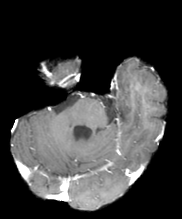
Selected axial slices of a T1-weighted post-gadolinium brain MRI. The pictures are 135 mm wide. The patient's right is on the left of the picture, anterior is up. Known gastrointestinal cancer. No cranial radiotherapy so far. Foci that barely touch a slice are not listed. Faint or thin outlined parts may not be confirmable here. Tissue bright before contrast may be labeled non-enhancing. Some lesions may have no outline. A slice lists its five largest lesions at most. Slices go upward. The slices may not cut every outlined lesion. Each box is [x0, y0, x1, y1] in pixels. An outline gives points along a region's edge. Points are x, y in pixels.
Slice 1: No metastasis recorded here.
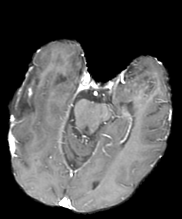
Slice 2: Enhancing tissue at the cavity margin in the right temporal lobe, 9 × 4 mm; surgical cavity in the right temporal lobe, 13 × 4 mm.
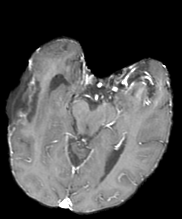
Slice 3: Enhancing tissue at the cavity margin in the right temporal lobe, 7 × 4 mm; surgical cavity in the right temporal lobe, 32 × 8 mm.
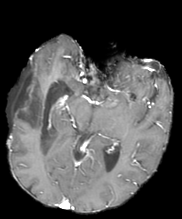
Slice 4: Surgical cavity in the right temporal lobe, 36 × 19 mm.
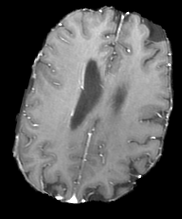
Slice 5: No metastasis recorded here.
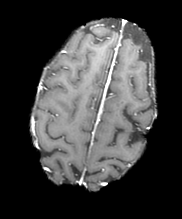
Slice 6: No metastasis is outlined at this level.
Surgical cavity in the right temporal lobe, 37 × 19 mm, with 0.15 mL of enhancing tissue at its margin.